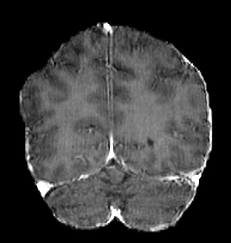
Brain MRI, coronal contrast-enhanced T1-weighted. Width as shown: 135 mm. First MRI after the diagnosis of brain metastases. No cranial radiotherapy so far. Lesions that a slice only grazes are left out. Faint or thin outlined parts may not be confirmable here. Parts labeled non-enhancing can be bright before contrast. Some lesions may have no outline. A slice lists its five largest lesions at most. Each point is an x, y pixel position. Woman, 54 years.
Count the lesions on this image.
One: 60 mm from end to end in five parts over the left cerebral hemisphere.
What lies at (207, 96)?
There is a plaque-like enhancing deposit over the left cerebral hemisphere, measuring 60 mm from end to end in five parts.